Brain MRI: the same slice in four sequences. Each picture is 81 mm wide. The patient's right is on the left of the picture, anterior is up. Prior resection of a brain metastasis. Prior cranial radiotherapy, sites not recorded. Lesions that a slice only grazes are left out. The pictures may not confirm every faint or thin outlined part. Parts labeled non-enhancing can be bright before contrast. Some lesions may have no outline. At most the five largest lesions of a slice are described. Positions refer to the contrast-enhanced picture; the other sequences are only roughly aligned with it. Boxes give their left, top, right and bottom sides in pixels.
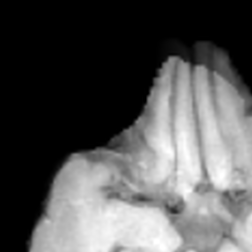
Pre-contrast T1-weighted image.
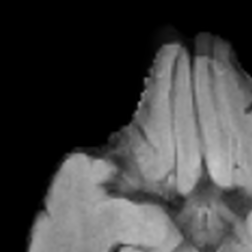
T2 FLAIR image.
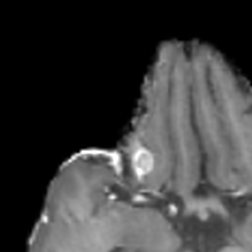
Post-contrast T1-weighted image.
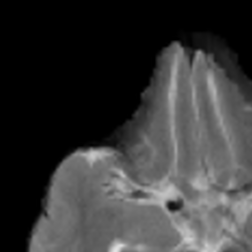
T2-weighted image.
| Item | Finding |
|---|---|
| Lesion 1 | metastasis in the right frontal lobe, 10 × 8 mm, no edema outlined; box left=131, top=147, right=153, bottom=176 |